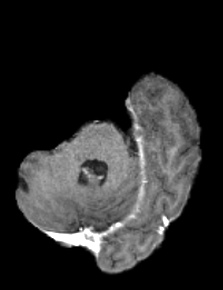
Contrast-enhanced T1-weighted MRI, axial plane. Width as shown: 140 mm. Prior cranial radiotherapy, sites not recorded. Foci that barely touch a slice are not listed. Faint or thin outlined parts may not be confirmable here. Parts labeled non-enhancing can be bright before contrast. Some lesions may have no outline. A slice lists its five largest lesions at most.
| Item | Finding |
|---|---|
| Cavity | in the right cerebellar hemisphere, 8 × 7 mm |